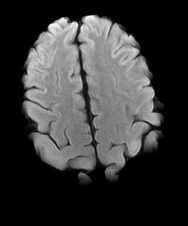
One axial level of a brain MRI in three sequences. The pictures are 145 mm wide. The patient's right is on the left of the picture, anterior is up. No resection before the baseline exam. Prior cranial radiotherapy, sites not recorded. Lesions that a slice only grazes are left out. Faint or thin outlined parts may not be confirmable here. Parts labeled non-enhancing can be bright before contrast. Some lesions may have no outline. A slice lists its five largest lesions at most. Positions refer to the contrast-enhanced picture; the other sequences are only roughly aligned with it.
FLAIR image.
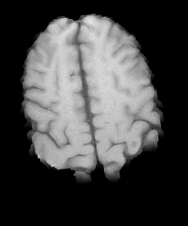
Pre-contrast T1-weighted image.
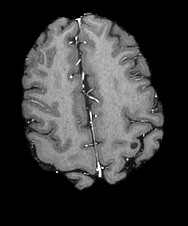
Contrast-enhanced T1-weighted image.
- There is a surgical cavity in the left frontoparietal region, 7 × 5 mm on this slice.